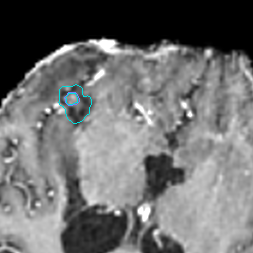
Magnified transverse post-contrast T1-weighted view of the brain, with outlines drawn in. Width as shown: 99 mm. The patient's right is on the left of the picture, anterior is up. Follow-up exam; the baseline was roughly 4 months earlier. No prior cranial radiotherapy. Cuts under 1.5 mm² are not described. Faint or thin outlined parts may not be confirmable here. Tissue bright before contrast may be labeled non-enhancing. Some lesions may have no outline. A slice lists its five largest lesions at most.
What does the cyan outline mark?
A resection cavity of 15 × 12 mm lies in the right cerebral hemisphere.
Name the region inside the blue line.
There is enhancing tissue at the cavity margin in the right cerebral hemisphere, measuring 6 × 5 mm. It is faint on this slice.